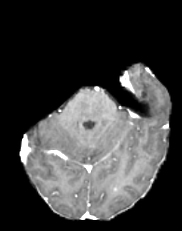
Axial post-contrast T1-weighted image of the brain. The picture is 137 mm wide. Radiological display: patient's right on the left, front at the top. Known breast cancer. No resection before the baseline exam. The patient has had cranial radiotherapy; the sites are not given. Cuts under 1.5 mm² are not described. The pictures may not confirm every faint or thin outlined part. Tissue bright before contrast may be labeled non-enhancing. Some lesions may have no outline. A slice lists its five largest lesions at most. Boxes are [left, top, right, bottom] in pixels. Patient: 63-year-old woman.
An enhancing nodule, 4 mm, lies in the left temporo-occipital region. In the picture: box [113, 187, 117, 191].